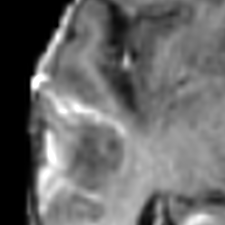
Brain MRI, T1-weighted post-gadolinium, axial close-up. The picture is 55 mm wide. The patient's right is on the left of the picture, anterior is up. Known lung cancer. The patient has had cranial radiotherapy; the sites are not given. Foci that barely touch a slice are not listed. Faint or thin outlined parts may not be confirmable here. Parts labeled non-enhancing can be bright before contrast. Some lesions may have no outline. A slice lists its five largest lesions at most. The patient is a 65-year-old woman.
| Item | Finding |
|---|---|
| Cavity | in the right temporoparietal region, 32 × 25 mm |
| Lesion 1 | enhancing tissue at the cavity margin in the right temporal lobe, 9 × 7 mm |
| Lesion 2 | enhancing tissue at the cavity margin in the right frontotemporal region, 22 mm long and up to 5 mm thick |
| Lesion 3 | enhancing metastasis in the right cerebral hemisphere, 8 × 5 mm in the part shown |